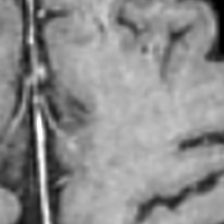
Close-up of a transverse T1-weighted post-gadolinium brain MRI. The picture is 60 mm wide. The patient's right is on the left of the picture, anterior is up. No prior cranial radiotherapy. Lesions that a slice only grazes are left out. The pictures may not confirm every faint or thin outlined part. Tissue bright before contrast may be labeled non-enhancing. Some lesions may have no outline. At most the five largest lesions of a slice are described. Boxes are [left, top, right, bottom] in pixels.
A metastasis in the paramedian frontal region measures 4 mm. Location in the picture: box [67, 139, 77, 150].